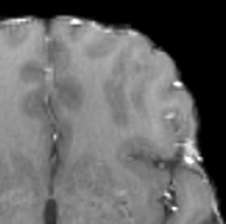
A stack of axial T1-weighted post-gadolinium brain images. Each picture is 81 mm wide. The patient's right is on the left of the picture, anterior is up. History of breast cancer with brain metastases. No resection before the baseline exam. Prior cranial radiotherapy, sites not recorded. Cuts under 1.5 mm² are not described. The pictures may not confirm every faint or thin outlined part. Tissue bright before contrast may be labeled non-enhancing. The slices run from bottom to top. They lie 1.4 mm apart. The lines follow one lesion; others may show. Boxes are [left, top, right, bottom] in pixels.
Slice 1: the lesion has no outline here.
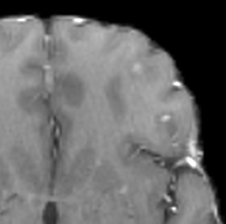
Slice 2: 3 mm, faint, box [133, 65, 139, 72].
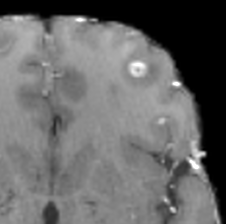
Slice 3: 8 × 8 mm, box [127, 60, 147, 77].
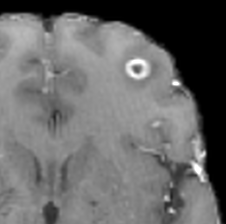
Slice 4: 10 × 9 mm, box [126, 58, 151, 79].
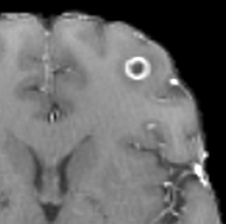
Slice 5: 11 × 10 mm, with a non-enhancing core, box [126, 58, 151, 79].
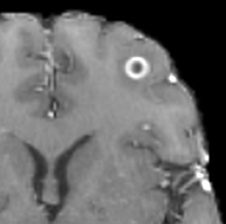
Slice 6: 11 × 9 mm, with a non-enhancing core, box [122, 54, 151, 79].
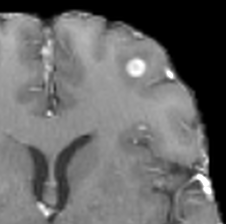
Slice 7: 8 × 8 mm, box [126, 58, 147, 77].
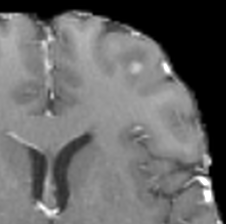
Slice 8: 7 × 5 mm, faint, box [127, 60, 145, 73].
There is a metastasis in the left frontal lobe. It measures 11 × 10 mm in the axial plane and 9 mm in total height, with a volume of 0.43 mL. About 10% of the lesion does not enhance.